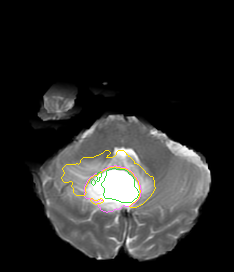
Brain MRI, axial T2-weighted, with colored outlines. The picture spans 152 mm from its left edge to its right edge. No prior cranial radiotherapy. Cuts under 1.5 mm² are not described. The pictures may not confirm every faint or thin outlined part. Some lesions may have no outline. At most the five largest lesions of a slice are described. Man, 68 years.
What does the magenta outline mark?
A lesion, 37 × 29 mm, lies in the medial cerebellum, mostly on the right.
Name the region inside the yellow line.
T2-bright signal (edema), covering 7.8 cm² of this slice.
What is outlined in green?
The non-enhancing core, 26 × 22 mm.